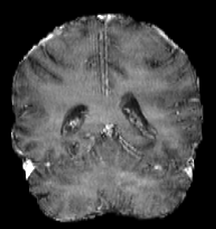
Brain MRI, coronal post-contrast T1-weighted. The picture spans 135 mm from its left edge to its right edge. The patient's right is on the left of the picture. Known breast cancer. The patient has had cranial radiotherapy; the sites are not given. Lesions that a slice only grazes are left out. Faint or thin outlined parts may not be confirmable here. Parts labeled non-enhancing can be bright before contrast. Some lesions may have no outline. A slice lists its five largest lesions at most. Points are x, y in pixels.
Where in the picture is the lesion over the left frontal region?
(172, 42).
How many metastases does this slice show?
Two: 32 mm long and up to 4 mm thick over the right frontoparietal region and 2 mm over the left frontal region.